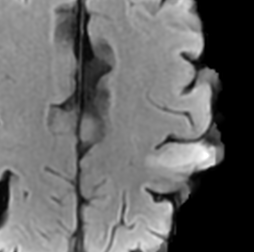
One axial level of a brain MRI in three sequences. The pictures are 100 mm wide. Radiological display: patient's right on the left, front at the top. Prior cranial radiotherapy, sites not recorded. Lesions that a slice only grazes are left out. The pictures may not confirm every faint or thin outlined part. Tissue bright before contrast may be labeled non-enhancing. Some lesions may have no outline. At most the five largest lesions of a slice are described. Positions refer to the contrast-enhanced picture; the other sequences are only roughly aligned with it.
FLAIR image.
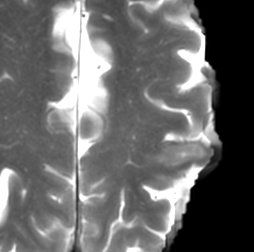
T2-weighted image.
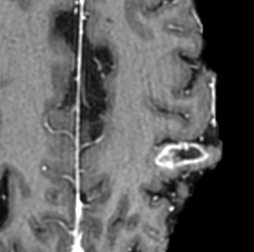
Post-contrast T1-weighted image.
Findings: An enhancing mass in the left frontoparietal region measures 23 × 11 mm. It enhances as a rim around a non-enhancing center. T2/FLAIR-bright signal of 18 × 9 mm, in keeping with edema, is outlined beside it.
Impression: Enhancing lesion in the left frontoparietal region.